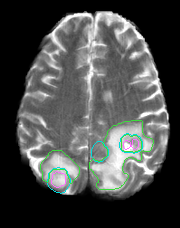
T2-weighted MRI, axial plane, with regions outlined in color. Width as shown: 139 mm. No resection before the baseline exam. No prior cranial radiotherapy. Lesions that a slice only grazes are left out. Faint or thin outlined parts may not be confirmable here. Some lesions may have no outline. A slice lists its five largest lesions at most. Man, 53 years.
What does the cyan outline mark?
A metastasis, 20 × 18 mm, lies in the right parietal lobe. A metastasis, 16 × 13 mm, lies in the left frontoparietal region. In the left frontoparietal region there is a lesion, 18 × 16 mm.
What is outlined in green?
Edema, covering 15.3 cm² of this slice.
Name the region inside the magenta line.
The non-enhancing core, 12 × 12 mm.